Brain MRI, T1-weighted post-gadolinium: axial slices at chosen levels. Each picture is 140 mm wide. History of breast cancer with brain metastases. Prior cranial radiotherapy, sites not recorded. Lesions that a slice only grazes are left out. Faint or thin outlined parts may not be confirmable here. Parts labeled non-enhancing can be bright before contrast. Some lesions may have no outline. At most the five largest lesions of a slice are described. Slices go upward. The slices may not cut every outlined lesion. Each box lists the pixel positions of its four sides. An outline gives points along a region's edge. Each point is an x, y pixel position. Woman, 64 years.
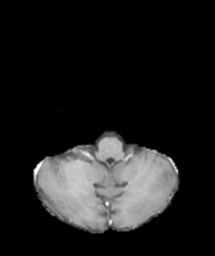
Slice 1: No metastasis recorded here.
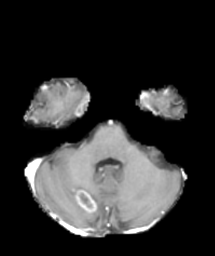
Slice 2: Metastatic lesion in the right cerebellar hemisphere, 18 × 10 mm.
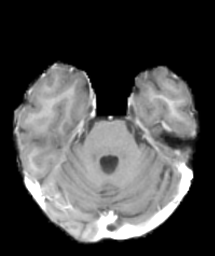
Slice 3: No metastasis recorded here.
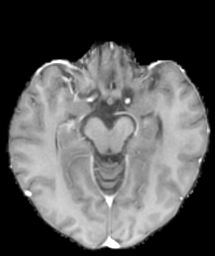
Slice 4: No lesion marked on this slice.
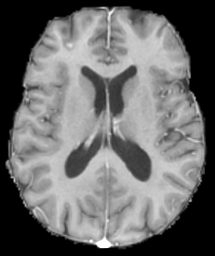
Slice 5: Lesion in the right frontal lobe, 4 mm, box left=67, top=43, right=73, bottom=48.
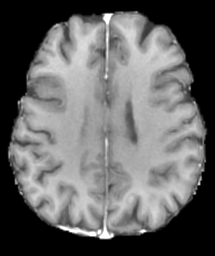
Slice 6: Poorly enhancing lesion in the left parietal lobe, 5 × 4 mm, box left=127, top=195, right=134, bottom=203.
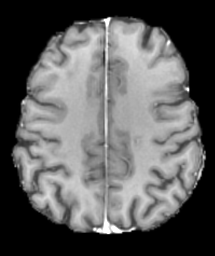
Slice 7: Poorly enhancing lesion in the left frontoparietal region, 2 mm, box left=137, top=139, right=140, bottom=141.
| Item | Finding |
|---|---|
| Metastases | 4, total 1.1 mL |
| Largest by volume | 18 × 10 mm in the right cerebellar hemisphere |
| Compartments | 3 supratentorial, 1 infratentorial |